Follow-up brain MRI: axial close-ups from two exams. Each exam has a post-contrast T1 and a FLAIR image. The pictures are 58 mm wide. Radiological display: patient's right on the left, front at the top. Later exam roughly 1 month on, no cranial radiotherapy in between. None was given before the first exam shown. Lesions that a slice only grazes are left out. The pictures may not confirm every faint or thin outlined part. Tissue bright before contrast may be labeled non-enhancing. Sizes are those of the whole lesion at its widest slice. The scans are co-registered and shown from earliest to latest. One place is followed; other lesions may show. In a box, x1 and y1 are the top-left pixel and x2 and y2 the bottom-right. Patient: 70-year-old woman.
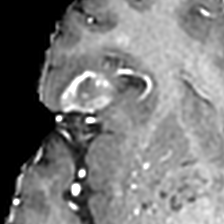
First exam: 16 × 11 mm, 1.0 mL, box x1=58 y1=69 x2=112 y2=114.
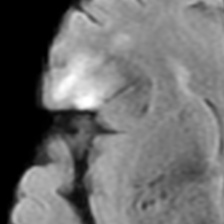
First exam, FLAIR: edema 18 × 11 mm at this level, 1.1 mL in all.
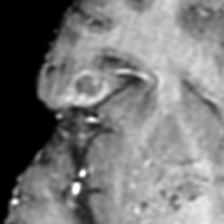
Second exam: 14 × 11 mm, 0.72 mL, box x1=64 y1=66 x2=112 y2=107.
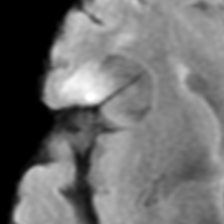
Second exam, FLAIR: edema 7 × 3 mm at this level, 0.44 mL in all.
Findings: The images follow a metastasis in the right frontal lobe. On the second exam, it measures 14 mm, previously 16 mm (volume 1.0 to 0.72 mL). Over the same time the edema decreased from 1.1 to 0.44 mL.